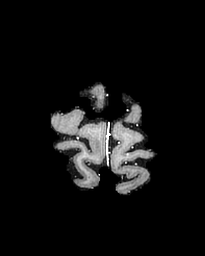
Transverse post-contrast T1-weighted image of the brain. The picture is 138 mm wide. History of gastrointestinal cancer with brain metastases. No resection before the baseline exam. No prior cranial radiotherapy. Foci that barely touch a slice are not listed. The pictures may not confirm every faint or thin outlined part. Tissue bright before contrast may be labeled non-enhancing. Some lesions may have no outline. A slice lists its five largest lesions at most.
An enhancing lesion in the left frontoparietal region measures 2 mm.